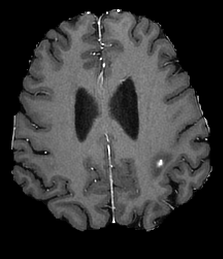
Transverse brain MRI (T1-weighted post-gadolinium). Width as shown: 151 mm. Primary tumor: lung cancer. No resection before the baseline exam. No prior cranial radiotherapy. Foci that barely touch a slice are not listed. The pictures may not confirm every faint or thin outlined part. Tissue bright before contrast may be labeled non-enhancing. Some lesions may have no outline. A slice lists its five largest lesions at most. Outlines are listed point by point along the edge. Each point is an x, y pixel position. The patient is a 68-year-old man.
Findings: A metastasis in the left frontoparietal region measures 6 × 5 mm. Location in the picture: outline 160,159 163,160 163,166 158,167 156,163.
Impression: Metastasis in the left frontoparietal region.